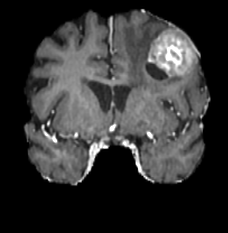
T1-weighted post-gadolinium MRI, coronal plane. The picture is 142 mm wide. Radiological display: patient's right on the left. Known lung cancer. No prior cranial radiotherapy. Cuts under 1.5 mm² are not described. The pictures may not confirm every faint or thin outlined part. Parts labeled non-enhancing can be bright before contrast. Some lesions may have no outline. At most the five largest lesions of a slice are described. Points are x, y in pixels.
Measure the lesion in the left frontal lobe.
About 40 × 34 mm.
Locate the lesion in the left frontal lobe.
(172, 53).
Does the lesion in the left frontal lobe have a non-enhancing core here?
Yes, a non-enhancing core is outlined in it.